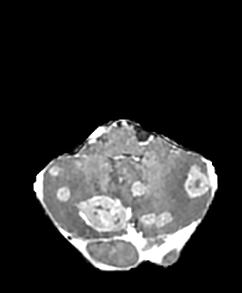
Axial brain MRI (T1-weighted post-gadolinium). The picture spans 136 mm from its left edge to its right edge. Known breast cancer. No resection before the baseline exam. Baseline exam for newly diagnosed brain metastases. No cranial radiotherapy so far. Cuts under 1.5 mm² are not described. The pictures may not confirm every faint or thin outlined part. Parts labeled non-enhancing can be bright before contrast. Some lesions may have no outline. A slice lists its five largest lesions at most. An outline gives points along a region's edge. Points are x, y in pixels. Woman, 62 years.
Findings: Six metastases lie at this level. There is a metastatic lesion in the right cerebellar hemisphere, measuring 10 × 9 mm. Location in the picture: outline (62, 185) (66, 185) (71, 189) (71, 198) (67, 202) (60, 202) (56, 197) (57, 189). An enhancing lesion in the right cerebellar hemisphere measures 34 × 23 mm. It is partly non-enhancing. Position: outline (96, 195) (118, 198) (126, 208) (131, 209) (132, 229) (129, 232) (98, 234) (85, 224) (78, 214) (77, 204). There is an enhancing nodule in the left medial cerebellum, measuring 10 × 9 mm. In the picture: outline (137, 180) (147, 186) (147, 192) (142, 197) (134, 197) (131, 192) (131, 185). Near the tentorium on the left there is an enhancing lesion, 19 × 10 mm. In the picture: outline (164, 212) (171, 213) (173, 221) (162, 229) (155, 227) (146, 229) (139, 222) (142, 214) (160, 214). There is an enhancing lesion in the left cerebellar hemisphere, measuring 18 × 15 mm. A non-enhancing core lies within it. Location in the picture: outline (192, 167) (200, 167) (210, 178) (209, 191) (205, 196) (190, 198) (185, 192) (184, 182).
Impression: Multiple brain metastases.